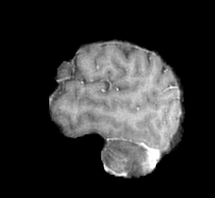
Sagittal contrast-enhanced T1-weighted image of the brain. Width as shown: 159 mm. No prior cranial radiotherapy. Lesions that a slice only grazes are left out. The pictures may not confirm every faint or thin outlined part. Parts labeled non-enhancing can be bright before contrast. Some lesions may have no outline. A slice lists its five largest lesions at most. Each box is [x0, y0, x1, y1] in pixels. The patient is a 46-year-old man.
There is a surgical cavity in the left cerebellar hemisphere, 29 × 19 mm on this slice. Position: parts at box [110, 164, 115, 167] and box [116, 150, 151, 177]. Enhancement along the surgical cavity, 3 mm, lies in the left cerebellar hemisphere. It is faint on this slice. In the picture: box [113, 169, 116, 173].